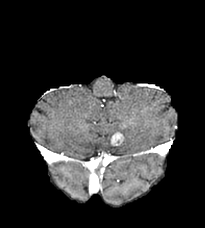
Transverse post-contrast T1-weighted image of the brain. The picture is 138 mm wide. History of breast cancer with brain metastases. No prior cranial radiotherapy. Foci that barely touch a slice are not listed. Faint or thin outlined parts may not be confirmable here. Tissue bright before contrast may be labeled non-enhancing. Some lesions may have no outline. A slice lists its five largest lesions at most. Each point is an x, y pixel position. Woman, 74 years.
- In the left cerebellar hemisphere there is an enhancing metastasis, 11 × 10 mm. A small part of it does not enhance. Location in the picture: (116, 139).